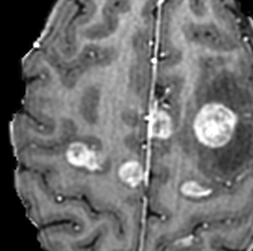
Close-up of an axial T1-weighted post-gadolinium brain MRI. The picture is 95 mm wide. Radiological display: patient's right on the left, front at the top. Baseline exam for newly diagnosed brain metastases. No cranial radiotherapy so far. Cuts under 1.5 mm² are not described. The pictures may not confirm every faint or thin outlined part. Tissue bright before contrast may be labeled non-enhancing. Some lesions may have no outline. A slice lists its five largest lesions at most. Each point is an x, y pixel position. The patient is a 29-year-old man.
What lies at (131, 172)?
An enhancing metastasis in the right frontal lobe measures 11 × 10 mm.